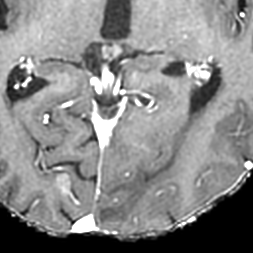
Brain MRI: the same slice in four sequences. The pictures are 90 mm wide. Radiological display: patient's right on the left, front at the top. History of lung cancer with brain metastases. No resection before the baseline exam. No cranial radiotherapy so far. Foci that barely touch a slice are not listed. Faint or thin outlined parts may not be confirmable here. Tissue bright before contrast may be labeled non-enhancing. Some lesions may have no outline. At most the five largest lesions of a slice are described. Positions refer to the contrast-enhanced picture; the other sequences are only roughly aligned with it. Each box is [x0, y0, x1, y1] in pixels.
T1-weighted post-gadolinium image.
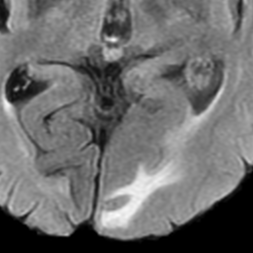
T2 FLAIR image.
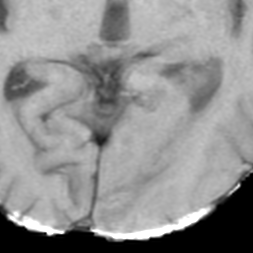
Pre-contrast T1-weighted image.
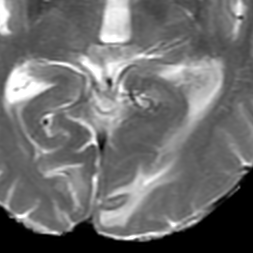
T2-weighted image.
In the right occipital lobe there is an enhancing metastasis, 9 × 7 mm. In the picture: box [55, 173, 73, 197].